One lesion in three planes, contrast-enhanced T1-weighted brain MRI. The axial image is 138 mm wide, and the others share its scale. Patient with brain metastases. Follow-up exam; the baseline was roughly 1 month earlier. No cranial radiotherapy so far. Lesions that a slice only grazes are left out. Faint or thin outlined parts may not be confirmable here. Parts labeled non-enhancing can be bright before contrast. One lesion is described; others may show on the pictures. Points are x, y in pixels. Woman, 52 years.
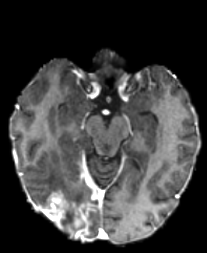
Axial: 15 mm long and up to 4 mm thick, (51, 196).
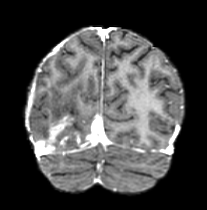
Coronal: 19 × 11 mm in three parts, parts at (51, 128) and (52, 136) and (64, 120).
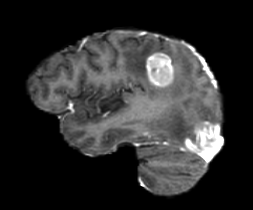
Sagittal: 12 mm long and up to 4 mm thick, (196, 127).
- There is enhancement along the surgical cavity in the right temporo-occipital region.
- It extends over 15 mm in the axial plane and 17 mm in height; volume 0.47 mL.